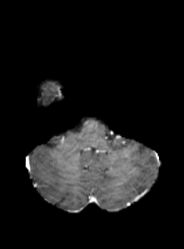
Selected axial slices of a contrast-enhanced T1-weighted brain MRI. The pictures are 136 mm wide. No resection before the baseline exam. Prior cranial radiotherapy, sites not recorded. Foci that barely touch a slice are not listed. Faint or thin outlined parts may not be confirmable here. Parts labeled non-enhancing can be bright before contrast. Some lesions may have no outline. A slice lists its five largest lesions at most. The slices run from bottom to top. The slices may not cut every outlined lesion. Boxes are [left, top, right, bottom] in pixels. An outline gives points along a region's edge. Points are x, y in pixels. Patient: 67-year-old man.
Slice 1: No lesion marked on this slice.
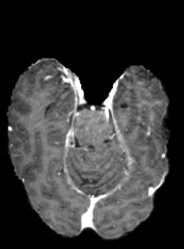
Slice 2: No lesion marked on this slice.
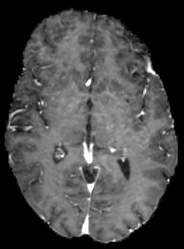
Slice 3: No metastasis recorded here.
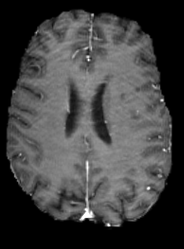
Slice 4: No metastasis is outlined at this level.
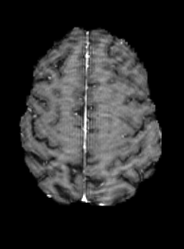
Slice 5: No metastasis is outlined at this level.
{"metastases": "none outlined"}